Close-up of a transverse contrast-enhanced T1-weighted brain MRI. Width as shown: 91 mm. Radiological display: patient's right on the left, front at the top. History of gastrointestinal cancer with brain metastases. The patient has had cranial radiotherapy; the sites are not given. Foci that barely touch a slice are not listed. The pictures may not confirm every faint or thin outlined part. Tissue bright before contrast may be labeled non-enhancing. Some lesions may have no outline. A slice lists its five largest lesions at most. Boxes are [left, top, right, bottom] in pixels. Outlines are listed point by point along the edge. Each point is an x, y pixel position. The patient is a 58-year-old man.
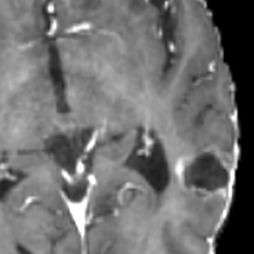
Postoperative cavity in the left temporal lobe, 17 × 17 mm. Position: box [185, 151, 230, 197]. Enhancement along the surgical cavity in the left temporal lobe measures 23 mm long and up to 4 mm thick. Position: outline 210,144 218,144 230,157 234,174 232,189 228,195 218,197 213,201 203,201 200,199 204,195 205,189 224,188 230,180 229,173 224,169 224,162 208,152 205,156 200,156 185,167 185,183 188,188 197,192 195,197 186,195 175,182 173,164 175,158 185,155 189,151 203,149.